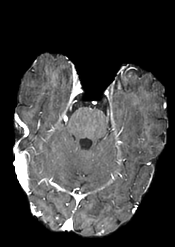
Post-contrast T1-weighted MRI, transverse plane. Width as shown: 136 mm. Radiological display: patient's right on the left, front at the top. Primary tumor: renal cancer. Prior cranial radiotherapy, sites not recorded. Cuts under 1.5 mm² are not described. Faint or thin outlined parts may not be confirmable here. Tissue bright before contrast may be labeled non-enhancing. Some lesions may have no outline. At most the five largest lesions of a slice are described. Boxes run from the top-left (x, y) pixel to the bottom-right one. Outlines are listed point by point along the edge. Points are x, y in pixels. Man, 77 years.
Two lesions are outlined on this slice. An enhancing lesion near the tentorium on the right measures 5 mm. Location in the picture: box (55, 215) to (59, 221). A metastasis near the tentorium on the left measures 6 × 3 mm. Position: outline 102,230 104,230 104,233 101,235 98,235 98,233.